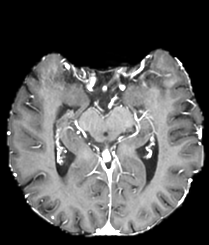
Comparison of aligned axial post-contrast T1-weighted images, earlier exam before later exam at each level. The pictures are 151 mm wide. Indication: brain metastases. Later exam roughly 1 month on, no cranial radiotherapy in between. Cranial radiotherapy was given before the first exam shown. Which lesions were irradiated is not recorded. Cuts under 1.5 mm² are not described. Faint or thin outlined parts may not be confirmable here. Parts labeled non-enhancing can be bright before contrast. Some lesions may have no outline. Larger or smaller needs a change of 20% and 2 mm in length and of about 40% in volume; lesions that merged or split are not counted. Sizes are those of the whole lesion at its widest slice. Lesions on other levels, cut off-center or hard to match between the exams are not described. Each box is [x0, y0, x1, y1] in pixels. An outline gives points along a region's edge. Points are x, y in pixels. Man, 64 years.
Level 1, earlier: lesion in the right parieto-occipital region, 4 mm, box [51, 215, 55, 220].
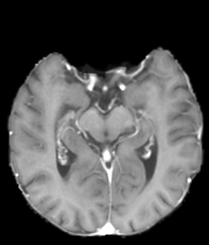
Level 1, later: the lesion in the right parieto-occipital region measures 3 mm, previously 4 mm (volume 0.02 to 0.005 mL), box [52, 216, 55, 219].
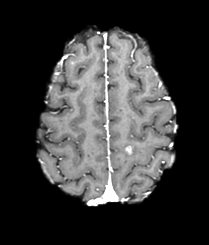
Level 2, earlier: lesion in the left frontoparietal region, 9 mm, outline 129,145 132,145 134,147 135,153 133,155 128,155 128,154 125,152 125,147.
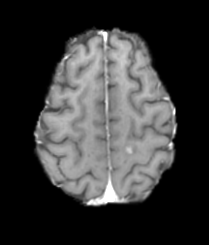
Level 2, later: the lesion in the left frontoparietal region measures 8 mm, previously 9 mm (volume 0.31 to 0.27 mL), outline 125,146 132,146 133,147 133,154 126,153.
Lesions described: two.